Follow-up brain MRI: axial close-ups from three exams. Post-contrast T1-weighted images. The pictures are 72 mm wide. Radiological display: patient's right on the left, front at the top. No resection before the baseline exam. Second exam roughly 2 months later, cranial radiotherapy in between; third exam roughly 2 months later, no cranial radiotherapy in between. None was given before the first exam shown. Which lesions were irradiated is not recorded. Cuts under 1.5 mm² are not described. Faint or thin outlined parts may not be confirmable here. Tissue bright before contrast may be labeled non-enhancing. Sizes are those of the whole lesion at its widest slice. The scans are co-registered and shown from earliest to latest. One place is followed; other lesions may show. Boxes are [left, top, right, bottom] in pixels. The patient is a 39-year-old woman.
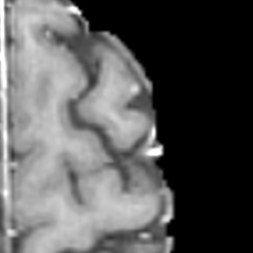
First exam: 2 mm, 0.01 mL, box [131, 86, 138, 91].
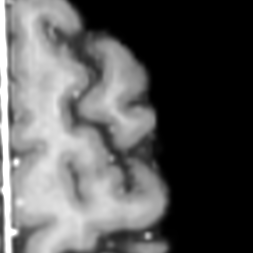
Second exam: no lesion outlined at this place.
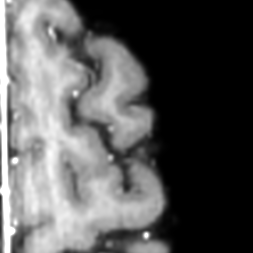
Third exam: no lesion outlined at this place.
The images follow a lesion in the left frontal lobe. On the second exam, it has no outline now; it measured 2 mm. On the third exam, it still has no outline.